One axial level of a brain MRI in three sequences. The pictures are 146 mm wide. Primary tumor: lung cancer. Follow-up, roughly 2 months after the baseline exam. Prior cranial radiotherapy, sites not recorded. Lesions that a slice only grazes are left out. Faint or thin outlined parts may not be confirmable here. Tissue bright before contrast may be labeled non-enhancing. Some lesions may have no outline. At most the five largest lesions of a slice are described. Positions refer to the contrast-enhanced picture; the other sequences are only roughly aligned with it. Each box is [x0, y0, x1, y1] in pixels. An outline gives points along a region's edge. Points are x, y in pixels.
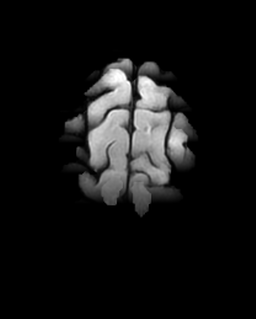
FLAIR image.
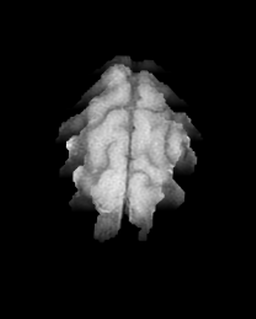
Pre-contrast T1-weighted image.
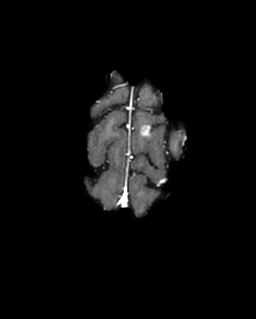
Contrast-enhanced T1-weighted image.
This slice shows two metastases. There is a metastasis in the left frontal lobe, measuring 8 × 7 mm. In the picture: outline 144,124 150,124 151,126 149,137 144,137 140,133 141,127. There is a metastatic lesion in the left frontal lobe, measuring 5 mm. In the picture: box [159, 178, 166, 184].